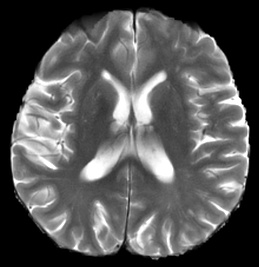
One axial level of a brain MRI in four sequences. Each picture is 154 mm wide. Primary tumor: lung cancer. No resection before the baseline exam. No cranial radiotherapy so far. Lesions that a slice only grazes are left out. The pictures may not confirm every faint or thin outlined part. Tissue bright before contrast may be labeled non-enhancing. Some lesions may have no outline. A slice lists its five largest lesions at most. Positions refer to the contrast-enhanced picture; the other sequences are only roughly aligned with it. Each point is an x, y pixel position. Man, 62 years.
T2-weighted image.
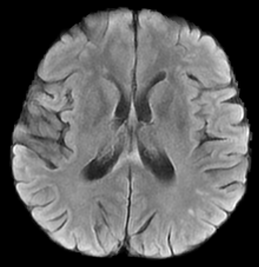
FLAIR image.
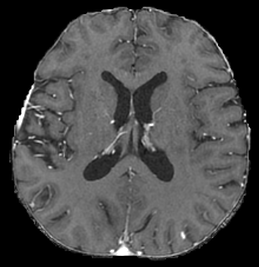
Post-contrast T1-weighted image.
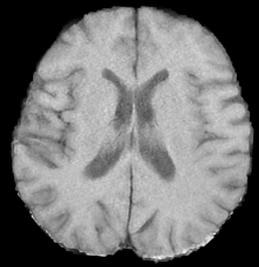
Unenhanced T1-weighted image.
- There is an enhancing nodule in the left parieto-occipital region, measuring 5 × 4 mm. Position: (182, 234).